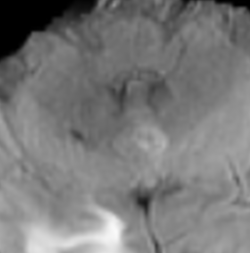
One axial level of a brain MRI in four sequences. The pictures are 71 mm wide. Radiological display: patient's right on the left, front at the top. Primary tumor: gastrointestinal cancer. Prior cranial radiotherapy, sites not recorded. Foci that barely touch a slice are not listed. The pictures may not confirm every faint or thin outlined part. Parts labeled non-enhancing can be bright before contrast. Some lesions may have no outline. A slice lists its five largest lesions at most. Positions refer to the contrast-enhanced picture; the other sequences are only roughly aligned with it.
T2 FLAIR image.
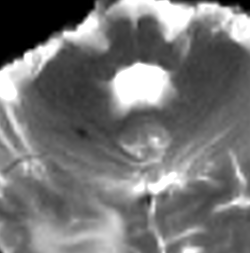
T2-weighted image.
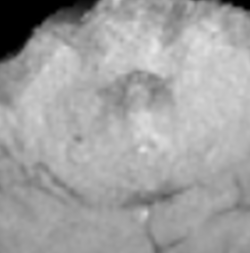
Pre-contrast T1-weighted image.
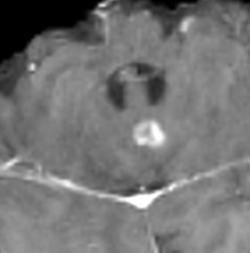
T1-weighted post-gadolinium image.
- There is a ring-enhancing lesion in the cerebellum near the midline, measuring 12 × 10 mm. It is partly non-enhancing.